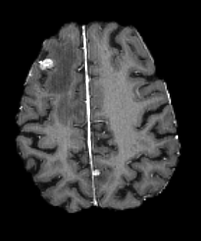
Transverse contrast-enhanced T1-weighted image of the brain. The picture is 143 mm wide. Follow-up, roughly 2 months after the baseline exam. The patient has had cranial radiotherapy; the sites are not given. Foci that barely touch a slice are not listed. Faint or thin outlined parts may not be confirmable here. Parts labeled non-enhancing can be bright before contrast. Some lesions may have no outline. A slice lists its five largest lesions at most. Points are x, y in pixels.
Findings: A metastasis, 11 × 9 mm, lies in the right frontal lobe. In the picture: (47, 63). In the paramedian frontal region there is a poorly enhancing lesion, 2 mm. Location in the picture: (82, 112). An enhancing lesion in the paramedian parietal region measures 5 × 5 mm. Position: (96, 172).
Impression: Multiple brain metastases.